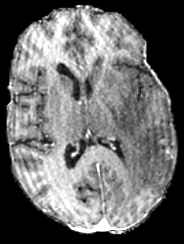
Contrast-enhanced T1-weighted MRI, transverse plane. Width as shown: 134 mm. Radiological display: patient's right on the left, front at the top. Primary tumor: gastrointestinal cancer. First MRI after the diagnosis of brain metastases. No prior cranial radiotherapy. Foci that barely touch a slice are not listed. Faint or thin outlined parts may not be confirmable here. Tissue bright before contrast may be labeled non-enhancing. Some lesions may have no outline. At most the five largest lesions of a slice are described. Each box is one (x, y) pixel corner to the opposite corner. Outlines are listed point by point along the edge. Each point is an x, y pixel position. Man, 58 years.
There is a surgical cavity in the left temporal lobe, 16 × 6 mm on this slice. Position: outline 160,139 164,139 165,142 170,141 170,143 177,148 177,154 174,156 165,144 160,144. Enhancing tissue at the cavity margin in the left temporal lobe measures 10 × 5 mm. Location in the picture: box (166, 148) to (174, 159).